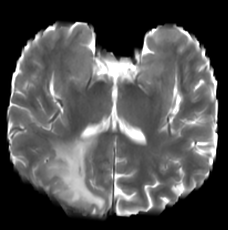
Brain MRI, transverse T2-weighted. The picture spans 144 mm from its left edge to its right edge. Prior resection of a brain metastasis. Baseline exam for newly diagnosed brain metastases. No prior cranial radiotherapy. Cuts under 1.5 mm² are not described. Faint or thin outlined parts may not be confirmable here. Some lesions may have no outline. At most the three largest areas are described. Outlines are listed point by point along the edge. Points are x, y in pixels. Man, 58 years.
- Edema of 55 × 42 mm is seen at this level, with no outlined lesion in it. Extent of the bright signal: outline 84,130 86,136 99,136 88,158 89,183 108,197 104,211 64,201 45,168 55,153 52,141 68,141.